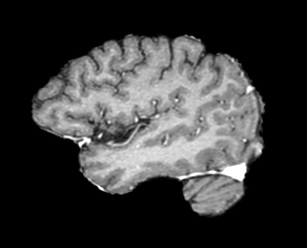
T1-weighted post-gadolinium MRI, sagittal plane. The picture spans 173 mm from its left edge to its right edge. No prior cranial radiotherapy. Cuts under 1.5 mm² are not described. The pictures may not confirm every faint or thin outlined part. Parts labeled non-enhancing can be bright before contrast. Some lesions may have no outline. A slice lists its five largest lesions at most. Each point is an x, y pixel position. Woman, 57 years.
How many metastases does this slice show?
One: 23 mm from end to end in three parts over the right parieto-occipital region.
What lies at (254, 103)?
A sheet-like enhancing lesion over the right parieto-occipital region measures 23 mm from end to end in three parts.